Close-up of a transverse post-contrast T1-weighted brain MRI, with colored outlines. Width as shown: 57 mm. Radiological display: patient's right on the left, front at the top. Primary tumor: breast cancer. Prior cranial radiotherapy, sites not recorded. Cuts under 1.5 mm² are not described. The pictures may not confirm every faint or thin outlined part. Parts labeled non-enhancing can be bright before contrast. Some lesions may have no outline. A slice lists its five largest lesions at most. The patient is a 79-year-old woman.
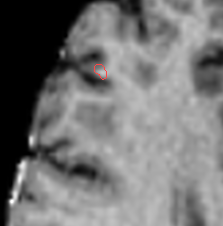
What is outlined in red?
An enhancing nodule, 4 mm, lies in the right frontal lobe.